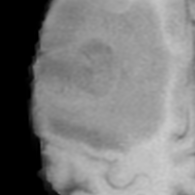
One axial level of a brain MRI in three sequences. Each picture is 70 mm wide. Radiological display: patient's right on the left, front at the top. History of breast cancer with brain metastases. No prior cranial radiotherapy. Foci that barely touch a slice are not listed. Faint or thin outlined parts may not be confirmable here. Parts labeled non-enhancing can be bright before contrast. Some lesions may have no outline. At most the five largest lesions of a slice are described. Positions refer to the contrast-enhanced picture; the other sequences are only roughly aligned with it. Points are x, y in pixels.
Unenhanced T1-weighted image.
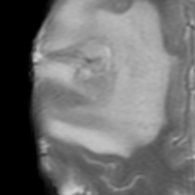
T2-weighted image.
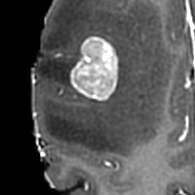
Post-contrast T1-weighted image.
There is an enhancing mass in the right frontal lobe, measuring 25 × 19 mm. Surrounding edema measures 62 × 57 mm on this slice. Location in the picture: (95, 74).